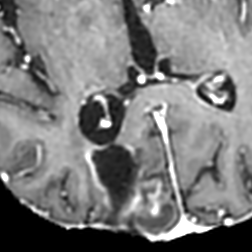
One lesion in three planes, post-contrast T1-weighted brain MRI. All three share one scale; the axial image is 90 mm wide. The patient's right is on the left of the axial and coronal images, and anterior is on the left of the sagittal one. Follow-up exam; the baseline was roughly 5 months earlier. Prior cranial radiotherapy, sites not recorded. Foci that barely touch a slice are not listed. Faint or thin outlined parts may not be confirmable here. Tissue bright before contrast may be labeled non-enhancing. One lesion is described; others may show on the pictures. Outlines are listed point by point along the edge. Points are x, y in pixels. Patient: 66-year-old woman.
Axial: 36 × 19 mm in three parts, parts at outline 89,143 100,147 100,149 96,149 91,155 90,157 94,161 94,167 98,171 98,181 102,183 103,189 98,186 97,183 94,182 94,177 90,170 90,167 84,160 84,148 and outline 104,196 109,196 110,198 109,203 104,202 and outline 156,182 163,184 161,195 157,199 161,202 159,215 152,216 142,211 131,212 125,216 123,209 135,189 138,188 145,199 148,192 154,191.
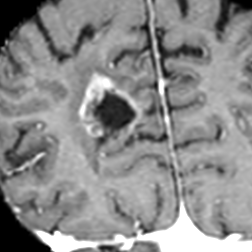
Coronal: 23 × 21 mm, outline 95,72 109,76 124,92 129,92 137,104 136,109 126,96 114,92 106,92 101,102 96,96 90,112 100,123 94,127 94,133 96,135 101,127 103,134 101,137 92,137 88,134 78,113 90,75.
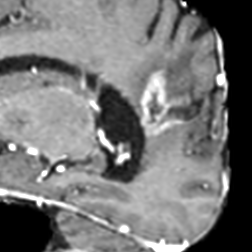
Sagittal: 24 × 16 mm in two parts, parts at outline 161,70 167,74 167,94 172,103 163,115 163,122 171,125 159,135 147,135 141,123 141,96 149,75, with a gap at outline 154,94 158,103 162,106 162,111 153,115 149,112 149,108 152,105 and outline 175,121 180,121 181,123 174,123.
There is enhancement along the surgical cavity in the right parieto-occipital region. It extends over 36 mm in the axial plane and 33 mm in height; volume 1.9 mL.